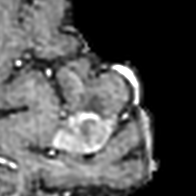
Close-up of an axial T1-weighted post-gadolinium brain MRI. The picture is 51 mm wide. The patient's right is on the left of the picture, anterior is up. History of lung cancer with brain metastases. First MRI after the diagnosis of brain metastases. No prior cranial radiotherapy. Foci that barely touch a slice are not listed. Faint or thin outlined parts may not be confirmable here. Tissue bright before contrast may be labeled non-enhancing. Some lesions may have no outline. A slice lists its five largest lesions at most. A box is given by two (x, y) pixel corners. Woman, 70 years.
Findings: There is a metastasis in the left frontoparietal region, measuring 17 × 12 mm. It has a non-enhancing center. Position: box (53, 111)-(114, 152).
Impression: Enhancing lesion in the left frontoparietal region.